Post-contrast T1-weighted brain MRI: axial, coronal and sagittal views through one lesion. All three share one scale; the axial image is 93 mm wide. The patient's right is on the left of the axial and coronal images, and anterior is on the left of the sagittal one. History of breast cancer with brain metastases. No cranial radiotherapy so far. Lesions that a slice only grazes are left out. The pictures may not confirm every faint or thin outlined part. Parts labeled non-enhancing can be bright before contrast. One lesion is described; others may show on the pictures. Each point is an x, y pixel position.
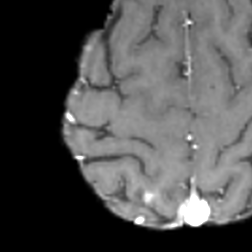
Axial: 9 × 6 mm, (146, 196).
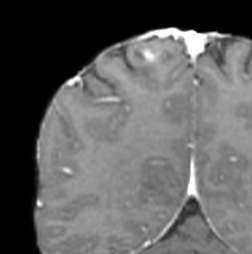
Coronal: 10 × 5 mm, (144, 54).
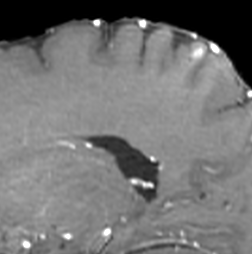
Sagittal: 9 × 6 mm, (197, 53).
Findings: The images show a centrally non-enhancing metastasis in the right parietal lobe. It measures 9 × 6 mm in the axial plane and 8 mm in total height, with a volume of 0.14 mL. The non-enhancing core makes up 35% of its volume.